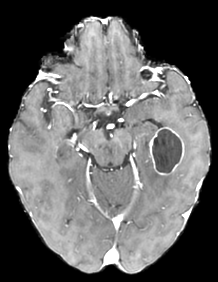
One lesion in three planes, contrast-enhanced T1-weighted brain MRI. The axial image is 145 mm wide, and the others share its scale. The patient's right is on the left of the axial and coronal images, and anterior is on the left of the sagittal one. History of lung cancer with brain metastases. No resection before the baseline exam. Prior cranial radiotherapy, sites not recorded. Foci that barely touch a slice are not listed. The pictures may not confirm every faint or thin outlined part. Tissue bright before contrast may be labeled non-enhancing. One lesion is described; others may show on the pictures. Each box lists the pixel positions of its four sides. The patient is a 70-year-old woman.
Axial: 34 × 25 mm, box left=149, top=126, right=185, bottom=176.
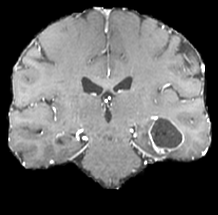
Coronal: 28 × 24 mm, box left=149, top=116, right=185, bottom=154.
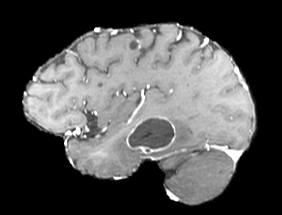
Sagittal: 35 × 25 mm, box left=125, top=115, right=176, bottom=154.
Findings: There is a largely non-enhancing metastasis in the left temporo-insular region. It measures 34 × 25 mm in the axial plane and 27 mm in total height, with a volume of 9.9 mL. The non-enhancing core makes up 57% of its volume.